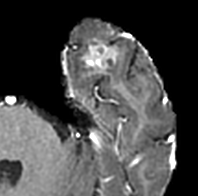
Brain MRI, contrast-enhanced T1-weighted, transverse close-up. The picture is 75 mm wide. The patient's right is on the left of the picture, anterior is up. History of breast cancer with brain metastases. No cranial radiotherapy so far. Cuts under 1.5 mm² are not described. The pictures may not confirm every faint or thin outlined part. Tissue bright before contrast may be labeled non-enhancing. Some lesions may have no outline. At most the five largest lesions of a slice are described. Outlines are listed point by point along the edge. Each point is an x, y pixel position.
- An enhancing metastasis, 15 × 14 mm, lies in the left temporal lobe. It is partly non-enhancing. Position: outline 96,36 108,45 117,46 120,52 114,66 103,73 95,73 81,60 88,51 88,41.